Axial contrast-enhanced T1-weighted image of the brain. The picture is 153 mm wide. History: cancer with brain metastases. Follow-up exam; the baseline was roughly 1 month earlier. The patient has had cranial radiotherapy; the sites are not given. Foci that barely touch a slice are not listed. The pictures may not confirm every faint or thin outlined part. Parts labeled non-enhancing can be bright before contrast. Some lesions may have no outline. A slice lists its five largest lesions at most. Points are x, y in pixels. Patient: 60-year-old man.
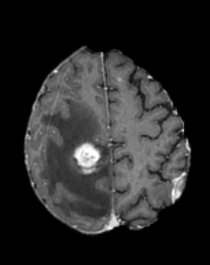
{"cavity": "in the left parietal lobe, 17 × 8 mm; (181, 185)", "lesion 1": "enhancing mass in the right cerebral hemisphere, 25 × 21 mm; (87, 156)", "lesion 2": "faint lesion in the left frontal lobe, 4 mm; (118, 79)", "lesion 3": "enhancement along the surgical cavity over the left parietal region, 20 mm long and up to 5 mm thick; (175, 180)"}